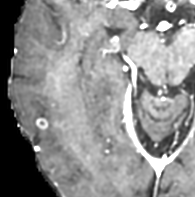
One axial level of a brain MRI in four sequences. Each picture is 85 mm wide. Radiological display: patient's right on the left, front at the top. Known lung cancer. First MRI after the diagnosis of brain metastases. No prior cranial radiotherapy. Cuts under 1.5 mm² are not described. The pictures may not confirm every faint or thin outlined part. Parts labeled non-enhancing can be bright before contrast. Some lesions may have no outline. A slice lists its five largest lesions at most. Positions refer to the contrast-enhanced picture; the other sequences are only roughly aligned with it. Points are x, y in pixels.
Post-contrast T1-weighted image.
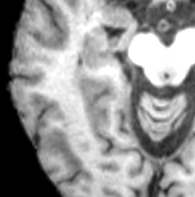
Pre-contrast T1-weighted image.
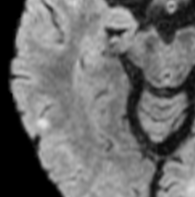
FLAIR image.
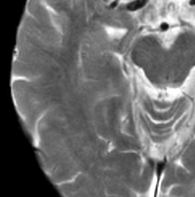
T2-weighted image.
Findings: There is an enhancing metastasis in the right temporal lobe, measuring 7 × 6 mm. Position: (41, 122).
Impression: Metastasis in the right temporal lobe.